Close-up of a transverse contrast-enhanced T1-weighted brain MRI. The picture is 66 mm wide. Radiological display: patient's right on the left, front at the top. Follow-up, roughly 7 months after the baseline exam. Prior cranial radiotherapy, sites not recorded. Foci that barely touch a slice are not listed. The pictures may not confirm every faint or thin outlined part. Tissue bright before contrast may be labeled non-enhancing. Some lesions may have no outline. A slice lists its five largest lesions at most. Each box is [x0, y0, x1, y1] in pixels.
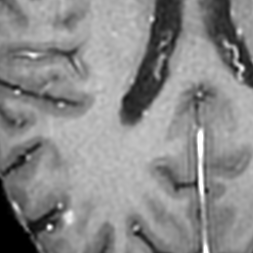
In the right parieto-occipital region there is an enhancing lesion, 4 mm. Location in the picture: box [61, 209, 75, 225]. In the right cerebral hemisphere there is a poorly enhancing lesion, 2 mm. Location in the picture: box [82, 82, 91, 91].